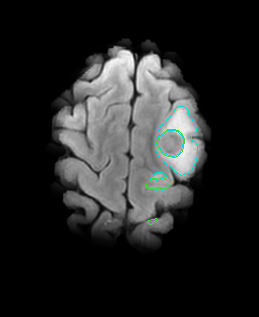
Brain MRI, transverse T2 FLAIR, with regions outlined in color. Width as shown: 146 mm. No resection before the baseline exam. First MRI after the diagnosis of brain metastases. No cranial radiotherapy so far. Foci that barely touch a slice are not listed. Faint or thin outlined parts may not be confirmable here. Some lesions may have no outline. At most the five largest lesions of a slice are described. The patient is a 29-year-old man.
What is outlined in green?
A lesion in the left frontal lobe measures 14 × 6 mm. There is a metastasis in the left frontoparietal region, measuring 5 × 2 mm. A metastasis, 16 × 16 mm, lies in the left frontal lobe.
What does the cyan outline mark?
FLAIR-bright signal (edema), covering 4.7 cm² of this slice.